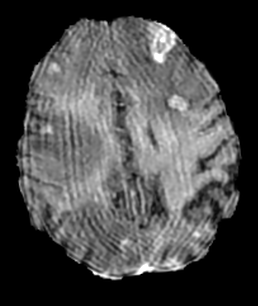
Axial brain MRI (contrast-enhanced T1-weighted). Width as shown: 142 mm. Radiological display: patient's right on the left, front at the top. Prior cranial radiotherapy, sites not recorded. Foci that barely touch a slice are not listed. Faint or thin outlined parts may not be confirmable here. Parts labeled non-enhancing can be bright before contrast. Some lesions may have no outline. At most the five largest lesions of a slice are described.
- This slice shows seven metastases.
- A metastasis, 8 × 7 mm, lies in the right frontal lobe.
- There is an enhancing lesion in the right frontal lobe, measuring 7 × 7 mm.
- An enhancing metastasis in the right parietal lobe measures 12 × 9 mm.
- An enhancing mass in the left frontal lobe measures 23 × 16 mm. It has a non-enhancing center.
- In the left frontal lobe there is an enhancing lesion, 12 × 9 mm.